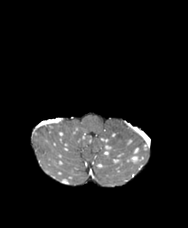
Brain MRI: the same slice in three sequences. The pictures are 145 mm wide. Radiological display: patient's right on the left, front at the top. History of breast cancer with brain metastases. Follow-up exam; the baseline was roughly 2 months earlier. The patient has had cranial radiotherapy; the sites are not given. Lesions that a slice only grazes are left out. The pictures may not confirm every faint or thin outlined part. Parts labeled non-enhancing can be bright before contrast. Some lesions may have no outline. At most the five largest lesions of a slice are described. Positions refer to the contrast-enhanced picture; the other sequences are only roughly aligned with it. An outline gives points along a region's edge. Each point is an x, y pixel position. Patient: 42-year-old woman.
Contrast-enhanced T1-weighted image.
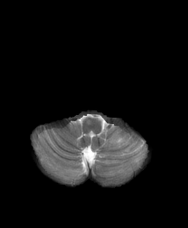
T2-weighted image.
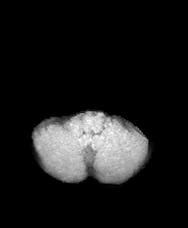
Unenhanced T1-weighted image.
Findings: 18 lesions are outlined on this slice. A thin, surface-based enhancing metastasis over the right cerebellar hemisphere measures 27 mm from end to end in seven parts. In the picture: largest parts at outline 59,160 62,160 63,162 62,166 58,165 and outline 58,172 61,172 62,175 59,176 58,175 and outline 68,176 72,176 72,179 69,179 68,180 68,181 71,183 70,185 65,185 63,183 60,183 60,181 63,179 67,179 68,178. There is an enhancing metastasis in the right cerebellar hemisphere, measuring 12 × 7 mm in two parts. In the picture: parts at outline 60,138 63,140 62,143 60,142 and outline 64,143 67,143 68,144 68,147 67,147 68,148 68,152 65,151 62,152 62,148 64,146. An enhancing nodule in the left medial cerebellum measures 6 × 4 mm. Location in the picture: outline 100,163 104,166 103,168 98,168 97,164. In the left cerebellar hemisphere there is a metastasis, 30 × 9 mm in five parts. Location in the picture: largest parts at outline 101,138 109,140 107,143 104,141 101,141 100,140 and outline 105,146 111,146 112,147 111,150 109,150 108,151 110,154 108,156 104,155 104,152 106,150 105,149 and outline 113,158 119,159 120,162 115,165 112,159. In the left cerebellar hemisphere there is an enhancing lesion, 14 × 11 mm in two parts. Position: parts at outline 132,156 139,156 139,158 140,159 143,157 144,160 142,160 141,162 137,164 133,164 133,163 130,161 127,162 127,159 129,160 and outline 136,147 139,147 139,153 138,154 133,154.
Impression: Multiple brain metastases.